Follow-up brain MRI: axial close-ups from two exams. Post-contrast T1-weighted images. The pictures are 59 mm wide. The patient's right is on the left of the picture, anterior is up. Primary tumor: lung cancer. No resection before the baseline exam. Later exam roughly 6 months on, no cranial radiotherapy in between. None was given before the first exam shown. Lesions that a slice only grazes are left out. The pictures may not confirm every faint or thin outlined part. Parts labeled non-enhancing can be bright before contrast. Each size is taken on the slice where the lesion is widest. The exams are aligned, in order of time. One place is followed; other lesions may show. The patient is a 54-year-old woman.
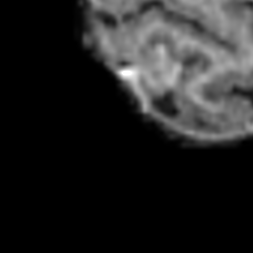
First exam: 16 × 15 mm, 0.74 mL.
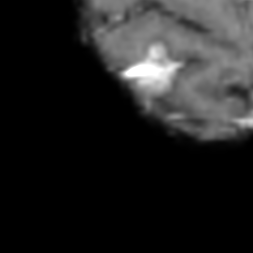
Second exam: 14 × 8 mm, 0.65 mL.
The images follow a metastasis in the right parietal lobe. On the second exam, it measures 14 mm, previously 16 mm (volume 0.74 to 0.65 mL).